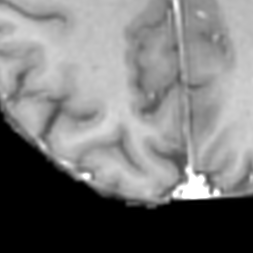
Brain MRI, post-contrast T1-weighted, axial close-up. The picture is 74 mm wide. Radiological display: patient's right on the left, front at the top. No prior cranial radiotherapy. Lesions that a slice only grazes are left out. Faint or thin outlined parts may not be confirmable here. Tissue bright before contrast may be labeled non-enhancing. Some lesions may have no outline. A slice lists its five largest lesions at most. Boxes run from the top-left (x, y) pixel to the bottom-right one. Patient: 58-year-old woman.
- There is a faint lesion in the right parieto-occipital region, measuring 4 mm. In the picture: box (140, 188) to (152, 197).